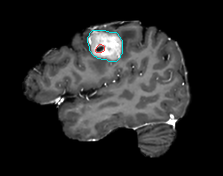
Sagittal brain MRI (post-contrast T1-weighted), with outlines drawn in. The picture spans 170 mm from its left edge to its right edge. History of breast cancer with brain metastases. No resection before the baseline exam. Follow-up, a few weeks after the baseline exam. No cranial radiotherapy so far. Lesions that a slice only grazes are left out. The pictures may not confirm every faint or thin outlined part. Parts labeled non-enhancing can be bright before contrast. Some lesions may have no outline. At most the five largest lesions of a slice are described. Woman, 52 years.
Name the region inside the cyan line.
A metastasis, 29 × 24 mm, lies in the right frontoparietal region. It is partly non-enhancing.
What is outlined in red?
The non-enhancing core, 7 × 6 mm.